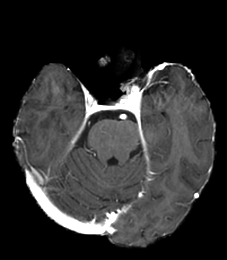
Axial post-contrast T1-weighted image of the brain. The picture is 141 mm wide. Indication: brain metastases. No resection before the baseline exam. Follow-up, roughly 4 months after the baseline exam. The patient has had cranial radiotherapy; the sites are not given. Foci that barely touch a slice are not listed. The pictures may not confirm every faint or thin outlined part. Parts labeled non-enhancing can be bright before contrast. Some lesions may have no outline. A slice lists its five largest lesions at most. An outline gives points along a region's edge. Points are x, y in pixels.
Findings: There is a thin, surface-based enhancing metastasis over the left frontotemporal region, measuring 20 × 16 mm. Location in the picture: outline 132,92 142,93 142,99 140,101 140,116 134,115 132,112 119,110 113,107 113,104 123,95 127,95.
Impression: Plaque-like enhancing deposit over the left frontotemporal region.